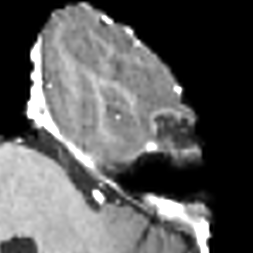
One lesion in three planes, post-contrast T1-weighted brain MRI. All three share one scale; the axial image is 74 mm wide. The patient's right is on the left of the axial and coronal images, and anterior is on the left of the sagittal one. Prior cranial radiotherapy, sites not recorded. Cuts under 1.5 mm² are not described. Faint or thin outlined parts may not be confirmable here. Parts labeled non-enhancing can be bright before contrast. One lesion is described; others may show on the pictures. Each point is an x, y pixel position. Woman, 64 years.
Axial: 18 mm from end to end in two parts, parts at (177, 114) and (185, 152).
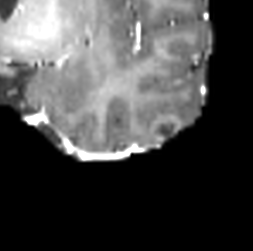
Coronal: 12 mm long and up to 4 mm thick, faint, (176, 120).
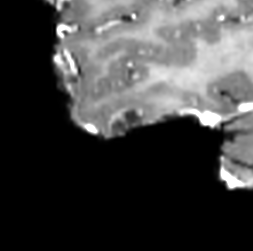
Sagittal: 13 mm long and up to 3 mm thick, faint, (120, 115).
{"lesion": "enhancing tissue at the cavity margin over the left temporal region", "size": "18 mm in the axial plane and 9 mm in height, 0.28 mL"}